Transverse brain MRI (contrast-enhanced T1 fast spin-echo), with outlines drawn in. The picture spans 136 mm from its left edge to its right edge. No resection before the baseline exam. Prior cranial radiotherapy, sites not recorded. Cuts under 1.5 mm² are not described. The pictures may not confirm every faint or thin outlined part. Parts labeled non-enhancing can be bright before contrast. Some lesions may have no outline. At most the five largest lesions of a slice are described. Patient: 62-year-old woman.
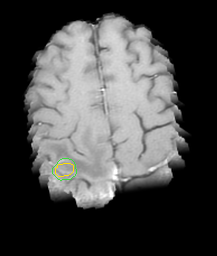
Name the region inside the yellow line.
The non-enhancing core, 12 × 8 mm.
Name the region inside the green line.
In the right frontoparietal region there is a faint lesion, 15 × 14 mm.